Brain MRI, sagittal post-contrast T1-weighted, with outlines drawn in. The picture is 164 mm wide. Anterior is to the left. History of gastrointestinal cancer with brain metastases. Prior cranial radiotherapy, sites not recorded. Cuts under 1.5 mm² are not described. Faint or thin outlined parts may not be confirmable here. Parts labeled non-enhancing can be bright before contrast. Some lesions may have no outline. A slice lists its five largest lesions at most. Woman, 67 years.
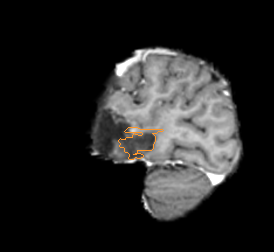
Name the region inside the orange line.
Postoperative cavity in the right temporal lobe, 28 × 19 mm.